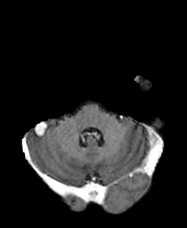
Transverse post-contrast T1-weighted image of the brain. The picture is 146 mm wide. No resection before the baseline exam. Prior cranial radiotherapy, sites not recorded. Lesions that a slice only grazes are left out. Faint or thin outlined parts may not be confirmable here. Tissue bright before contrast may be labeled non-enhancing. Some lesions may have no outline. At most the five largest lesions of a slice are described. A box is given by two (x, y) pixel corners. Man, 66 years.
There is an enhancing lesion in the right cerebellar hemisphere, measuring 13 × 10 mm. In the picture: box (35, 121)-(47, 137).